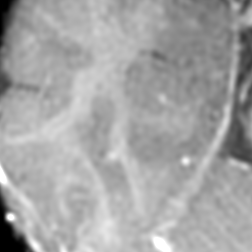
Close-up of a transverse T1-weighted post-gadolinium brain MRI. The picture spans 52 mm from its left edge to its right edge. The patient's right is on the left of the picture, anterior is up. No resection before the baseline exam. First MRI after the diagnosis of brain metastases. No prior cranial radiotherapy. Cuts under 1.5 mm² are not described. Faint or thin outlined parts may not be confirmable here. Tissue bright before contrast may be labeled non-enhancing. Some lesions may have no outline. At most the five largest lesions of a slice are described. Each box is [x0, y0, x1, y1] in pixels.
{"lesion 1": "poorly enhancing lesion in the right temporal lobe, 4 mm; box [22, 33, 40, 47]", "lesion 2": "metastasis in the right temporal lobe, 2 mm; box [107, 152, 118, 162]"}